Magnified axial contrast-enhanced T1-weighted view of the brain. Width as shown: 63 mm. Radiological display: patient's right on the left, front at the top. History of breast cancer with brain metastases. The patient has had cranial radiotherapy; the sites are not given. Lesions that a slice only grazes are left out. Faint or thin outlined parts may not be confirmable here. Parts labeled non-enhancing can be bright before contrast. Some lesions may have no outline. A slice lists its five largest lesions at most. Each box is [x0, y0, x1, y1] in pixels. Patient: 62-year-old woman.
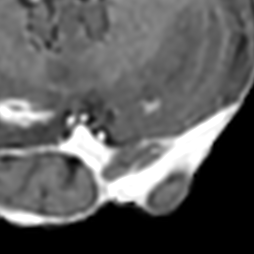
Findings: A metastatic lesion, 14 × 8 mm in the part shown, lies in the right cerebellar hemisphere. Position: box [0, 95, 54, 129]. A metastasis in the left cerebellar hemisphere measures 6 × 4 mm. Location in the picture: box [142, 100, 163, 115].
Impression: Multiple brain metastases.